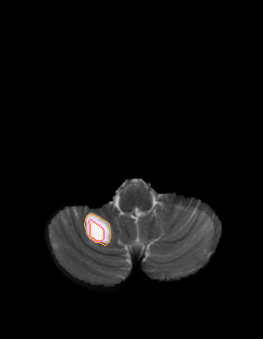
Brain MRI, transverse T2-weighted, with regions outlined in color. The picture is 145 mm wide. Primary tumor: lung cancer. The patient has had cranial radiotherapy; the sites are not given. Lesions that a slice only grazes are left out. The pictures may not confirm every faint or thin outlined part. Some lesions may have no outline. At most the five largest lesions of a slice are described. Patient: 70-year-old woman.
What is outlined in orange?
T2-bright signal (edema or treatment change), covering 1.0 cm² of this slice.
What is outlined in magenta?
In the right cerebellar hemisphere there is a lesion, 13 × 8 mm.